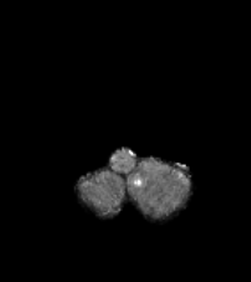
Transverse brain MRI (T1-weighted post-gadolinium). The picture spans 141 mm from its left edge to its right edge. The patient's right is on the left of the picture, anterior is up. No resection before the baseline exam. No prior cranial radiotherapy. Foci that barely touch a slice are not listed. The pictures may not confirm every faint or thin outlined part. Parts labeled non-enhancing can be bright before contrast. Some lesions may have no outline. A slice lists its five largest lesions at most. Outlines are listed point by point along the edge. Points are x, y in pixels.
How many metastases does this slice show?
One: 7 × 6 mm in the left medial cerebellum.
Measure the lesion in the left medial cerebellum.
About 7 × 6 mm.
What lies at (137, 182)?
There is an enhancing nodule in the left medial cerebellum, measuring 7 × 6 mm.